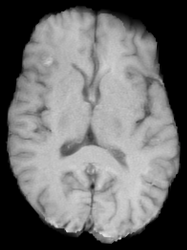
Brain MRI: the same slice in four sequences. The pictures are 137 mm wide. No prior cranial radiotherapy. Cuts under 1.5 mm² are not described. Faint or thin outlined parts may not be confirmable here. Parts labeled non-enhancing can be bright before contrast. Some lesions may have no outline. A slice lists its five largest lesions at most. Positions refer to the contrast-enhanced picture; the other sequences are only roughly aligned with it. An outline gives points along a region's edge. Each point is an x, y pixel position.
Pre-contrast T1-weighted image.
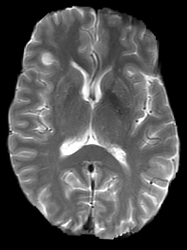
T2-weighted image.
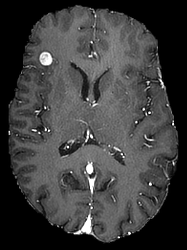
T1-weighted post-gadolinium image.
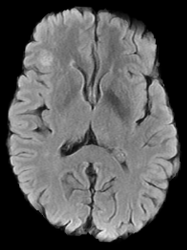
FLAIR image.
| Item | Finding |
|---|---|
| Lesion 1 | enhancing metastasis in the right frontal lobe, 12 × 11 mm, edema 7 × 2 mm beside it; outline 43,51 49,52 54,58 54,62 51,65 41,65 39,63 39,55 |